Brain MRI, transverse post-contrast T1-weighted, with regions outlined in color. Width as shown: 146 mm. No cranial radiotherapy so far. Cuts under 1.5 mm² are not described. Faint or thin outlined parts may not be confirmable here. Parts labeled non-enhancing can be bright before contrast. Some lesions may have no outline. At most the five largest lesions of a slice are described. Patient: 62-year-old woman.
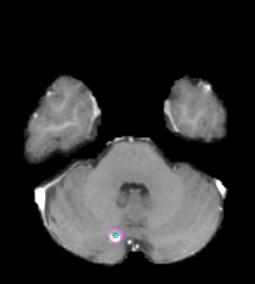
Magenta: tumor; cyan: non-enhancing core.
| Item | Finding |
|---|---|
| Lesion 1 | metastasis in the right cerebellar hemisphere, 8 × 8 mm, non-enhancing center |